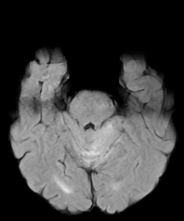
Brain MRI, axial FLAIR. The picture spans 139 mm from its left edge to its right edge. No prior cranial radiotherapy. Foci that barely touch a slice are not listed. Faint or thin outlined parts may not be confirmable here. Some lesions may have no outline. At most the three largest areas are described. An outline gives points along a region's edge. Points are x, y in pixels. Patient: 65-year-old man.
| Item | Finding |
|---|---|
| Edema 1 | 38 × 22 mm in the cerebellum near the midline; outline 110,122 113,123 116,133 113,137 111,137 107,141 106,145 109,148 111,148 114,145 116,139 120,138 121,141 115,147 113,153 109,156 107,160 95,167 91,164 87,166 81,160 82,157 81,150 88,150 95,141 95,138 99,134 99,132 |